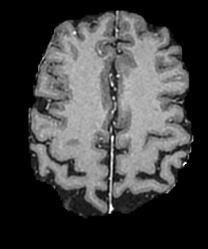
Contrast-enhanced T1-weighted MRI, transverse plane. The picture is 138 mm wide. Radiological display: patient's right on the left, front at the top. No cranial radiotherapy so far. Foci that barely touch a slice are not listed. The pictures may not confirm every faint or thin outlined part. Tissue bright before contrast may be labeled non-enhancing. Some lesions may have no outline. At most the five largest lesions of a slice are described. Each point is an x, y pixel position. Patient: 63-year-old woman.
- An enhancing nodule, 2 mm, lies in the right frontal lobe. Position: (73, 32).